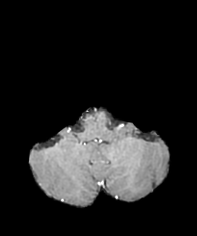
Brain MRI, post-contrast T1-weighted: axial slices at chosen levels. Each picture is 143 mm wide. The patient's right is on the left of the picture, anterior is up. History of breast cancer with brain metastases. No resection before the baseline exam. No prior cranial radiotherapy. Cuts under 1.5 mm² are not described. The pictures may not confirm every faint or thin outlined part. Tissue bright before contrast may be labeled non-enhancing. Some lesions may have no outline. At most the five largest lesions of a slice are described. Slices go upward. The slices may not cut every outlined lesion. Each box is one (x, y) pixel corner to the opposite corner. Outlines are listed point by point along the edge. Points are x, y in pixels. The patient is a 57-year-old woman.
Slice 1: No metastasis is outlined at this level.
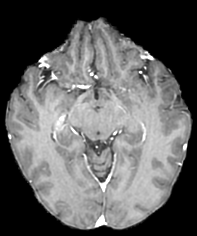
Slice 2: Plaque-like enhancing deposit over the right parieto-occipital region, 44 mm from end to end in four parts, largest parts at (38, 198) and (44, 205) and (67, 223); faint lesion in the left occipital region, 3 mm, (138, 221); plaque-like enhancing deposit over the left parieto-occipital region, 5 × 2 mm, (160, 205).
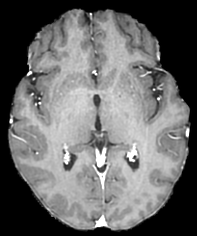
Slice 3: Sheet-like enhancing lesion over the right parieto-occipital region, 30 mm from end to end in four parts, largest parts at (49, 209) and (70, 225) and (76, 227); thin, surface-based enhancing metastasis over the left parieto-occipital region, 31 mm from end to end in two parts, parts at (126, 227) and (160, 205).
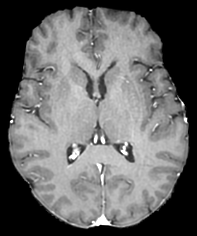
Slice 4: Thin, surface-based enhancing metastasis over the right temporoparietal region, 9 × 2 mm, (17, 167); thin, surface-based enhancing metastasis over the right parieto-occipital region, 48 mm from end to end in four parts, largest parts at (49, 209) and (67, 221) and (78, 225); sheet-like enhancing lesion over the left parieto-occipital region, 46 mm from end to end in four parts, largest parts at (146, 216) and (153, 211) and (170, 191).
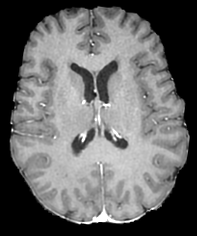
Slice 5: Sheet-like enhancing lesion over the right parieto-occipital region, 48 mm from end to end in three parts, parts at (33, 191) and (78, 222) and (87, 222); thin, surface-based enhancing metastasis over the left parieto-occipital region, 51 mm from end to end in four parts, largest parts at (128, 221) and (139, 216) and (156, 206); faint lesion in the left temporoparietal region, 2 mm, (185, 161).
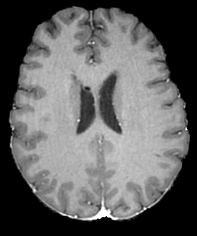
Slice 6: Sheet-like enhancing lesion over the right parieto-occipital region, 46 mm from end to end in three parts, parts at (30, 186) and (34, 191) and (70, 216); thin, surface-based enhancing metastasis over the left parieto-occipital region, 62 mm from end to end in six parts, largest parts at (131, 216) and (141, 211) and (158, 199); faint lesion at the surface of the left parietal region, 3 mm, (187, 147).
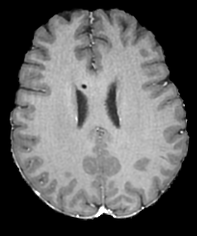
Slice 7: Sheet-like enhancing lesion over the right parieto-occipital region, 61 mm from end to end in six parts, largest parts at (33, 189) and (45, 201) and (71, 215); thin, surface-based enhancing metastasis over the left parieto-occipital region, 61 mm from end to end in three parts, parts at (139, 211) and (155, 200) and (180, 166).
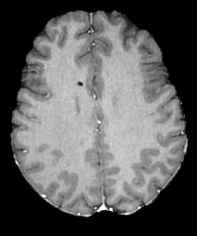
Slice 8: Thin, surface-based enhancing metastasis over the right parietal region, 10 mm from end to end in two parts, parts at (36, 189) and (40, 193); plaque-like enhancing deposit over the right parieto-occipital region, 32 mm from end to end in five parts, largest parts at (49, 201) and (63, 209) and (84, 215); sheet-like enhancing lesion over the left parieto-occipital region, 54 mm from end to end in five parts, largest parts at (133, 211) and (151, 199) and (163, 187); enhancing metastasis in the left parietal region, 2 mm, (184, 149).
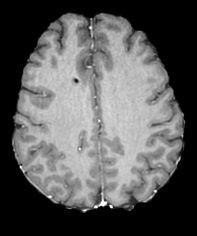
Slice 9: Sheet-like enhancing lesion over the right parietal region, 18 mm long and up to 2 mm thick, (28, 178); thin, surface-based enhancing metastasis over the left parieto-occipital region, 30 mm from end to end in two parts, parts at (151, 196) and (172, 172); metastatic lesion at the surface of the left parietal region, 3 mm, (178, 160).
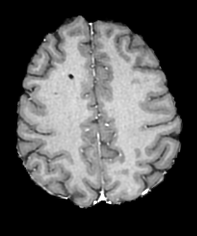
Slice 10: Sheet-like enhancing lesion over the right parietal region, 18 mm from end to end in three parts, parts at (32, 177) and (39, 183) and (44, 188).
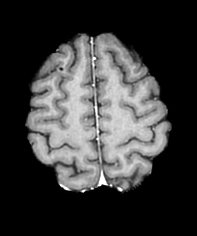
Slice 11: Metastasis at the surface of the right parietal region, 9 × 3 mm, (62, 185).
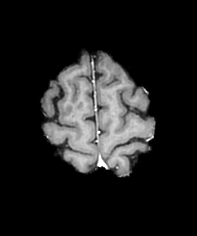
Slice 12: No lesion marked on this slice.
- Outlined metastases on these slices: ten.
- The largest by volume, 61 × 10 mm, is over the right parieto-occipital region.